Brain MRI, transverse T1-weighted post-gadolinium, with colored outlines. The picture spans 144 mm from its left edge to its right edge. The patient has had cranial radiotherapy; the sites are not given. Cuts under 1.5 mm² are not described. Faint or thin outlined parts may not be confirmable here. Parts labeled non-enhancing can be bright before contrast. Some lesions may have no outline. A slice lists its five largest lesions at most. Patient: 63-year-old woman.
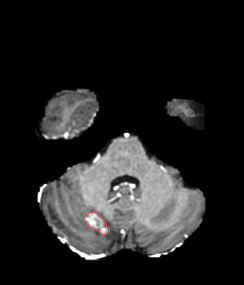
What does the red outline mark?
A metastasis in the right cerebellar hemisphere measures 17 × 9 mm.